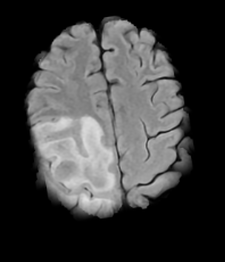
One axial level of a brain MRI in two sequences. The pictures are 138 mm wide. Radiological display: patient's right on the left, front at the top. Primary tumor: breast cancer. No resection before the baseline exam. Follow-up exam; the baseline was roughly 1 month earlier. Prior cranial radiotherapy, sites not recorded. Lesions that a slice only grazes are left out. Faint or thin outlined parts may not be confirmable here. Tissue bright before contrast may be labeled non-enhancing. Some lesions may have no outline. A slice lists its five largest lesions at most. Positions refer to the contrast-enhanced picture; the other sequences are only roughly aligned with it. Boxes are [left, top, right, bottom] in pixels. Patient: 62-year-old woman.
T2 FLAIR image.
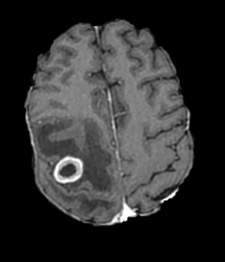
Contrast-enhanced T1-weighted image.
In the right frontoparietal region there is an enhancing mass, 22 × 17 mm. It enhances as a rim around a non-enhancing center. T2/FLAIR-bright signal around it, in keeping with edema, spans 68 × 45 mm. In the picture: box [53, 156, 84, 184].